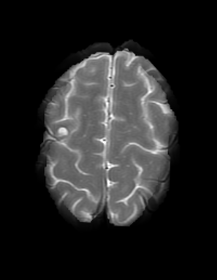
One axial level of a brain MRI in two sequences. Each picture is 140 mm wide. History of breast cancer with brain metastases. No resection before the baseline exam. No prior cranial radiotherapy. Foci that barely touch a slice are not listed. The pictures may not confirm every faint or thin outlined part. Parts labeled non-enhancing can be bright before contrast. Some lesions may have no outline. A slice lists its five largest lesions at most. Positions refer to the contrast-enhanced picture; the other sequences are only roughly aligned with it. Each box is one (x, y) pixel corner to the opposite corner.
T2-weighted image.
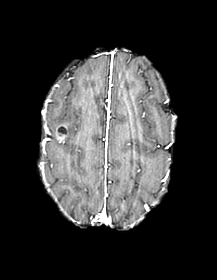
Contrast-enhanced T1-weighted image.
An enhancing lesion in the right frontal lobe measures 13 × 9 mm. A rim of enhancement surrounds a non-enhancing core. Location in the picture: box (55, 123) to (68, 143).